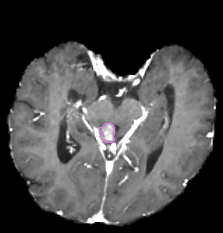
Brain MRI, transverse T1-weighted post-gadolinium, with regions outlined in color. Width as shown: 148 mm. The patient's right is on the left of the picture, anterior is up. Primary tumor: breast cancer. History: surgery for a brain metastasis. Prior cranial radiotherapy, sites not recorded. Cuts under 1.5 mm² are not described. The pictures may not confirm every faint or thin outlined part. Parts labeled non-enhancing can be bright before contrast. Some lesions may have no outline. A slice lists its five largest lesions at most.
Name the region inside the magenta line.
An enhancing metastasis in the right posterior fossa measures 13 × 11 mm.